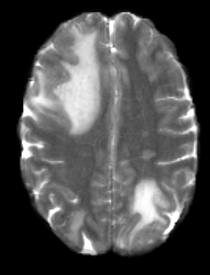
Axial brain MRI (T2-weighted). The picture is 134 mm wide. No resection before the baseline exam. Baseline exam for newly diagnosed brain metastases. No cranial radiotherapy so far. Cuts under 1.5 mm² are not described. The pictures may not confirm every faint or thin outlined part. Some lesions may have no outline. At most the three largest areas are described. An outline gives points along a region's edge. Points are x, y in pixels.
Bright signal of 70 × 48 mm, in keeping with edema, joins two lesions; the largest, 24 × 14 mm, lies in the right frontal lobe. Extent of the bright signal: outline (71, 25) (84, 31) (94, 27) (99, 33) (95, 47) (102, 102) (95, 121) (78, 135) (70, 135) (62, 115) (39, 111) (27, 103) (27, 93) (36, 81) (34, 69) (50, 69) (58, 64) (58, 56) (70, 56) (77, 50) (77, 40) (69, 31), except outline (51, 74) (55, 75) (57, 78) (62, 78) (60, 83) (65, 88) (70, 89) (71, 91) (70, 102) (63, 102) (59, 96) (55, 94) (48, 95) (45, 92) (45, 90) (41, 85) (41, 78) (44, 75). Bright signal of 51 × 29 mm, in keeping with edema, lies around a 27 × 21 mm lesion in the left parieto-occipital region. Extent of the bright signal: outline (140, 176) (152, 176) (157, 182) (162, 197) (165, 200) (164, 205) (158, 202) (157, 204) (165, 215) (165, 222) (162, 226) (155, 225) (149, 223) (145, 216) (142, 216) (137, 222) (135, 230) (128, 236) (126, 249) (119, 249) (117, 245) (118, 236) (135, 215) (126, 208) (125, 203) (133, 189) (133, 184). An area of bright signal 26 × 10 mm across, in keeping with edema, touches no outlined lesion on this slice. Extent of the bright signal: outline (77, 205) (85, 207) (86, 215) (82, 219) (78, 233) (78, 242) (74, 245) (69, 236) (69, 216) (71, 210).